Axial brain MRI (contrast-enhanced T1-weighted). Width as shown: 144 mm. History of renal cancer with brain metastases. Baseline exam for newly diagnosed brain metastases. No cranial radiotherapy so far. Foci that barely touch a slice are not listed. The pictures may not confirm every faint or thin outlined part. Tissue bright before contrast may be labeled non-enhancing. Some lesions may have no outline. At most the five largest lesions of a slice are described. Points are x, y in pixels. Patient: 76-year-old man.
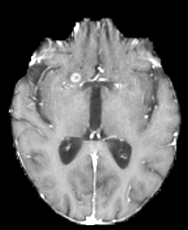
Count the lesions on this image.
One: 9 × 8 mm in the right cerebral hemisphere.
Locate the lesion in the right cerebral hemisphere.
(75, 77).